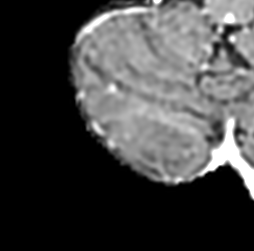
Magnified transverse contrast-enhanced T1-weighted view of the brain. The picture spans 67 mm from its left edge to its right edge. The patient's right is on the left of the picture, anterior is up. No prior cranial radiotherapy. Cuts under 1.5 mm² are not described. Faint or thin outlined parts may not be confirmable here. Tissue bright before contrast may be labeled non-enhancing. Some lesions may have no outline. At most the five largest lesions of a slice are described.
An enhancing metastasis in the right cerebellar hemisphere measures 2 mm.